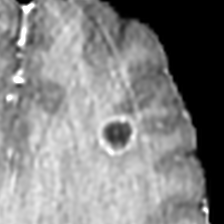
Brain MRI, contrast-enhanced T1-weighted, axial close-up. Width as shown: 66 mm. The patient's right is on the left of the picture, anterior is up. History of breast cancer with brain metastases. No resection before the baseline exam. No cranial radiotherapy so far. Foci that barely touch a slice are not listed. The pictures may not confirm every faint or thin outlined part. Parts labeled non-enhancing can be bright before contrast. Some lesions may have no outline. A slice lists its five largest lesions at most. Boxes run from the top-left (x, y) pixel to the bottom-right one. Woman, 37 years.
- In the left frontal lobe there is a lesion, 13 × 12 mm. In the picture: box (97, 114) to (137, 156).